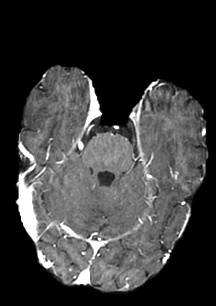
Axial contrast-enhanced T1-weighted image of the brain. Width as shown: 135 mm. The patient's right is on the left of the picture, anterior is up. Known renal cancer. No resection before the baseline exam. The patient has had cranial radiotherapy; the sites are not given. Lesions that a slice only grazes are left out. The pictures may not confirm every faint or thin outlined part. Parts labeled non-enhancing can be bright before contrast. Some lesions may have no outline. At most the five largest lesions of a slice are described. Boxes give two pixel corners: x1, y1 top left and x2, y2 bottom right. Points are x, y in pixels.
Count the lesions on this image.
Two: 4 mm near the tentorium on the right and 6 × 4 mm near the tentorium on the left.
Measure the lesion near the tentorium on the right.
About 4 mm.
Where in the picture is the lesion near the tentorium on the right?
Box x1=69 y1=267 x2=73 y2=273.